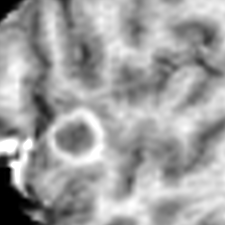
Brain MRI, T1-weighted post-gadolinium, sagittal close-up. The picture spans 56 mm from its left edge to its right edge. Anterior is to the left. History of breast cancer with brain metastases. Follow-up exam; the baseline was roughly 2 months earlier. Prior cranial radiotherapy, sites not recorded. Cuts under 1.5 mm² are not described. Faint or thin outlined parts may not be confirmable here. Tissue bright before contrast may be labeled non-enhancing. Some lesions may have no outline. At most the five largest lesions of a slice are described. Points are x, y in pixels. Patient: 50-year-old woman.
In the left frontotemporal region there is a metastatic lesion, 16 × 15 mm. It is ring-enhancing. In the picture: (77, 138). A poorly enhancing lesion, 7 × 4 mm, lies in the left frontotemporal region. Location in the picture: (118, 111).